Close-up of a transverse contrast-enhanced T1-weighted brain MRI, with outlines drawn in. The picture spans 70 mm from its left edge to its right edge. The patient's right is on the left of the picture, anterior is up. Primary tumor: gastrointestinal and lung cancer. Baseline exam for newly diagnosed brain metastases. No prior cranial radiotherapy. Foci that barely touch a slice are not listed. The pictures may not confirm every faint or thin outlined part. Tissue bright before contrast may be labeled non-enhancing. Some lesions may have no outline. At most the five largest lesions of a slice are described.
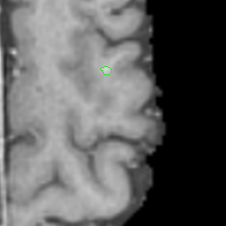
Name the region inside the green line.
A lesion in the left frontal lobe measures 3 mm. Its enhancement is faint at this level.